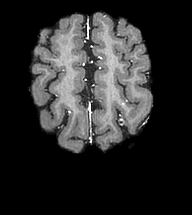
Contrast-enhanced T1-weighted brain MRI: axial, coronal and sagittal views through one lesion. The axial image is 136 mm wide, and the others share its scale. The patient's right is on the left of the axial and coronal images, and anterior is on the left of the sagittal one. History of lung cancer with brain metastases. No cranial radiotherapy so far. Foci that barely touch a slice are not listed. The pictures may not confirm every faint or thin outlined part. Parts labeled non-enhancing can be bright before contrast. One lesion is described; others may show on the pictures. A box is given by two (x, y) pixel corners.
Axial: 6 × 5 mm, box (118, 118)-(125, 126).
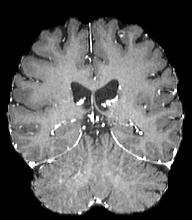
Coronal: 6 × 5 mm, box (118, 30)-(125, 38).
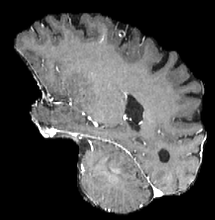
Sagittal: 6 × 6 mm, box (118, 30)-(126, 38).
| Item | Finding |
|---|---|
| Lesion | metastasis in the left frontal lobe |
| Size | 6 × 5 mm axial, 6 mm high, 0.06 mL |